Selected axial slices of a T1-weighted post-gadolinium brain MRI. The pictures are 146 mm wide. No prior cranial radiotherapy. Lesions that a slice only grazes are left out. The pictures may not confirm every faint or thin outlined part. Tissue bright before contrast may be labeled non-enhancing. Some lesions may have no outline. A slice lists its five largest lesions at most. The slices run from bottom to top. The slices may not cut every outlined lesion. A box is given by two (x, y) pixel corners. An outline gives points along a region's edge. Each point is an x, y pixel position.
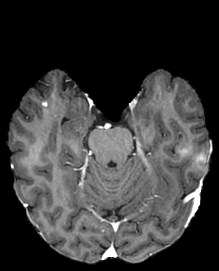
Slice 1: Metastasis in the right temporal lobe, 5 mm; poorly enhancing lesion in the right temporal lobe, 2 mm, (44, 193); enhancing lesion near the midline, 3 mm; metastatic lesion in the left temporal lobe, 2 mm, (152, 105).
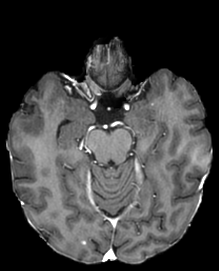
Slice 2: Metastatic lesion near the tentorium on the right, 8 × 5 mm; metastasis in the left temporal lobe, 2 mm.
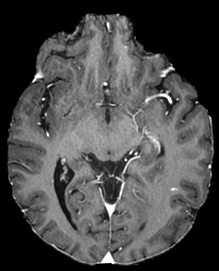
Slice 3: Poorly enhancing lesion in the right temporal lobe, 2 mm, (52, 181); poorly enhancing lesion in the left frontal lobe, 2 mm, (133, 68); poorly enhancing lesion in the left temporo-occipital region, 3 mm, (159, 220); lesion in the left temporal lobe, 5 × 4 mm.
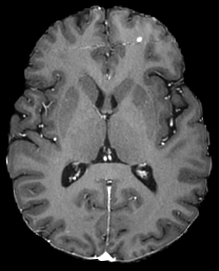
Slice 4: Metastasis near the midline, 3 mm; lesion in the left frontal lobe, 5 × 4 mm.
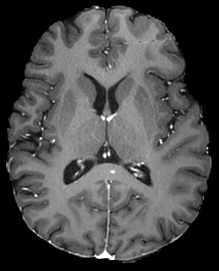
Slice 5: Enhancing metastasis near the midline, 5 × 4 mm; metastatic lesion in the left frontal lobe, 3 mm, (139, 41).
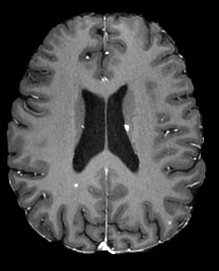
Slice 6: Metastatic lesion in the right parietal lobe, 6 × 3 mm; metastasis in the left deep gray matter, 6 × 3 mm; metastatic lesion in the left parieto-occipital region, 4 mm.
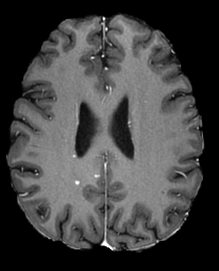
Slice 7: Metastasis in the right cerebral hemisphere, 3 mm; metastasis in the right parietal lobe, 5 × 5 mm; enhancing nodule near the midline, 4 mm.
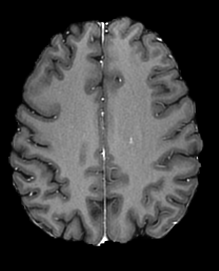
Slice 8: Metastatic lesion in the left fronto-insular region, 6 × 4 mm, (131, 141).
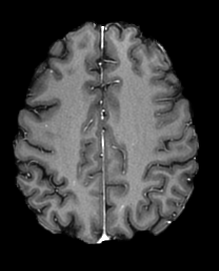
Slice 9: Poorly enhancing lesion in the right frontal lobe, 3 mm, (46, 125); metastasis in the right frontal lobe, 2 mm; faint lesion in the right frontoparietal region, 2 mm, (73, 183); metastatic lesion in the left parietal lobe, 5 × 2 mm.
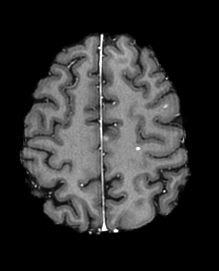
Slice 10: Metastatic lesion in the paramedian frontal region, 5 mm; metastatic lesion in the left frontoparietal region, 4 mm; lesion in the left frontal lobe, 4 mm.
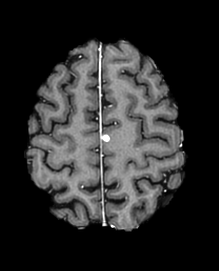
Slice 11: Metastatic lesion in the paramedian frontal region, 6 × 5 mm; metastatic lesion in the left frontoparietal region, 2 mm, (138, 148).
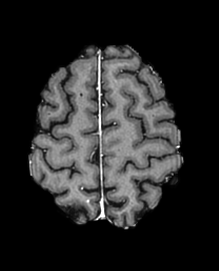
Slice 12: Metastatic lesion in the right parietal lobe, 4 mm; metastatic lesion in the paramedian frontal region, 3 mm.
- Outlined metastases on these slices: 25.
- The largest by volume, 8 × 5 mm, is near the tentorium on the right.